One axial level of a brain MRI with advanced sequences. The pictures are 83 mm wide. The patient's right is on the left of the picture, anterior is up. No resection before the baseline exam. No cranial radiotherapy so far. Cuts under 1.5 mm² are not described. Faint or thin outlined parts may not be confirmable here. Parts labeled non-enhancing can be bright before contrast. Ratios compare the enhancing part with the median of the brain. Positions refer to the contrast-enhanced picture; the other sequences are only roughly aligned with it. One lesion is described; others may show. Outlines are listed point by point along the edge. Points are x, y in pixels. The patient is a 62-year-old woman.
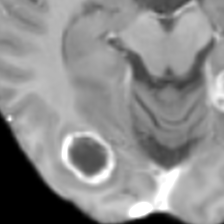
T1-weighted post-gadolinium image.
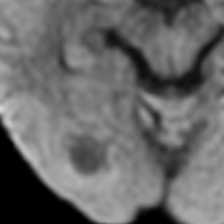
Diffusion-weighted image.
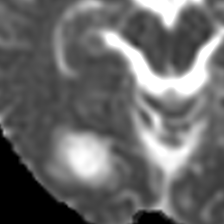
ADC map.
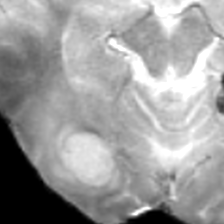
Susceptibility-weighted image.
Findings: A ring-enhancing metastasis in the right temporo-occipital region measures 23 × 18 mm. It enhances as a rim around a non-enhancing center. In the picture: outline (79, 130) (98, 132) (113, 147) (117, 165) (105, 183) (81, 183) (62, 163) (62, 140). The ADC of the enhancing part is about 2.0 times that of brain. There is no marked susceptibility signal loss in it.